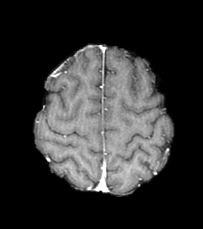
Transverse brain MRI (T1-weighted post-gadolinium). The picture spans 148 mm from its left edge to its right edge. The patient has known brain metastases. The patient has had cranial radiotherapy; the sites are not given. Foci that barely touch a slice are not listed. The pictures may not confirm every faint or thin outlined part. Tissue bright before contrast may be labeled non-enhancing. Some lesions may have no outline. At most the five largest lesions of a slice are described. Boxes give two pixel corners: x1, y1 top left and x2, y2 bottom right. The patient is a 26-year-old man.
{"cavity": "in the left parietal lobe, 4 mm; box x1=145 y1=161 x2=150 y2=165", "lesion 1": "poorly enhancing lesion in the left parietal lobe, 2 mm; box x1=162 y1=137 x2=164 y2=139"}